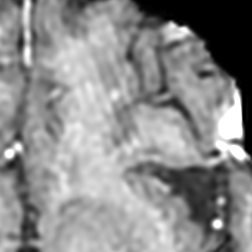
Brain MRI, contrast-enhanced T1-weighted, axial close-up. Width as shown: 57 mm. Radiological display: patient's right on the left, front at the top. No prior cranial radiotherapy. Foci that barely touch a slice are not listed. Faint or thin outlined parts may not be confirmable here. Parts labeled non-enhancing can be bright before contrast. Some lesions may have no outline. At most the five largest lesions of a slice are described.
In the left frontal lobe there is an enhancing lesion, 3 mm.